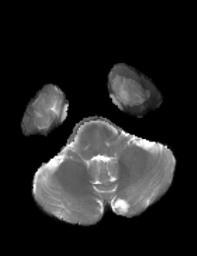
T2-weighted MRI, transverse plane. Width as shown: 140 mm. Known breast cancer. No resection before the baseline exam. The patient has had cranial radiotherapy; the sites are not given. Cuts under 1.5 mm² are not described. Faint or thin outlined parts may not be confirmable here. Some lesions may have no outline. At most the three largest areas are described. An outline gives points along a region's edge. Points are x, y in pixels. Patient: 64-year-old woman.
- A lesion of 9 × 7 mm in the left cerebellar hemisphere has surrounding bright signal, in keeping with edema, over 14 × 11 mm. Extent of the bright signal: outline 119,198 129,201 129,214 124,217 115,210 115,202, except outline 119,201 125,201 126,203 128,204 128,209 127,210 122,210 120,208 117,207 116,205 119,204 118,204.